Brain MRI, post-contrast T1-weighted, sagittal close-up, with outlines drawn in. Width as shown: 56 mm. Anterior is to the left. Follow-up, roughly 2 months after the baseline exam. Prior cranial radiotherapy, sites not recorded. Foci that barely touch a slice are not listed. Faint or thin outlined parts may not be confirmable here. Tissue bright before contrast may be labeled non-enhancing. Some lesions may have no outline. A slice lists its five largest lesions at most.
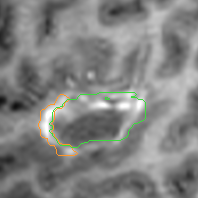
Orange: tumor; green: surgical cavity.
There is a surgical cavity in the right temporoparietal region, 28 × 15 mm on this slice. Enhancement along the surgical cavity in the right frontotemporal region measures 18 mm long and up to 4 mm thick.